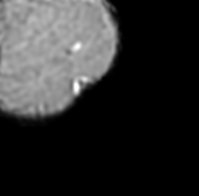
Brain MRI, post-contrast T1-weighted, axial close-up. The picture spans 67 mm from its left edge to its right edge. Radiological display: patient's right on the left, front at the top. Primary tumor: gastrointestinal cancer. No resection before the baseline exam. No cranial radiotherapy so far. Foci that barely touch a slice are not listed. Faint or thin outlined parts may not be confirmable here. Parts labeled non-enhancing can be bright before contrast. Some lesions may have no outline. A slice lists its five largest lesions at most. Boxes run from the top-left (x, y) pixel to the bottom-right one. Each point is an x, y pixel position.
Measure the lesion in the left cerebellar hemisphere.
About 5 mm.
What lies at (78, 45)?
An enhancing lesion, 5 mm, lies in the left cerebellar hemisphere.
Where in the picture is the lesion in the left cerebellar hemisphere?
Box (70, 41) to (83, 54).